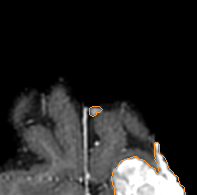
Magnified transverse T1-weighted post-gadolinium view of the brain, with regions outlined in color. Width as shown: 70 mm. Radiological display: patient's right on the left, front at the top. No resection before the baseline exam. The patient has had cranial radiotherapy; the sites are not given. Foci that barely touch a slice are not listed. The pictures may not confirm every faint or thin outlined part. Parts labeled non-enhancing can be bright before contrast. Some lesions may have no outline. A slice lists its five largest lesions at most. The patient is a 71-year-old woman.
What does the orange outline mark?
At the surface of the paramedian frontal region there is an enhancing metastasis, 5 mm. An enhancing lesion in the left frontoparietal region measures 27 × 22 mm in the part shown.